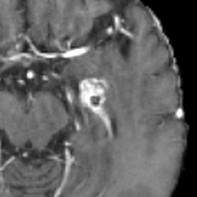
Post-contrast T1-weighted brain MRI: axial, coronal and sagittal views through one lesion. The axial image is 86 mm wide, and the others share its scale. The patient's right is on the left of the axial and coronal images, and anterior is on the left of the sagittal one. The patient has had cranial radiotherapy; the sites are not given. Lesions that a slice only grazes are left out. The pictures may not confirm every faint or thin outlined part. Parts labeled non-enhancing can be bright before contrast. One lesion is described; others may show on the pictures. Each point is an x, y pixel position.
Axial: 17 × 15 mm, (91, 92).
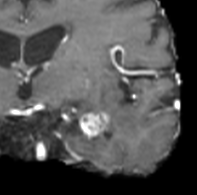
Coronal: 14 × 12 mm, (92, 123).
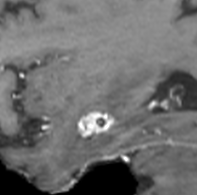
Sagittal: 16 × 12 mm, (91, 123).
The images show a metastatic lesion in the left cerebral hemisphere. Overall size: 17 × 15 mm axially, 12 mm craniocaudally; volume 1.1 mL.